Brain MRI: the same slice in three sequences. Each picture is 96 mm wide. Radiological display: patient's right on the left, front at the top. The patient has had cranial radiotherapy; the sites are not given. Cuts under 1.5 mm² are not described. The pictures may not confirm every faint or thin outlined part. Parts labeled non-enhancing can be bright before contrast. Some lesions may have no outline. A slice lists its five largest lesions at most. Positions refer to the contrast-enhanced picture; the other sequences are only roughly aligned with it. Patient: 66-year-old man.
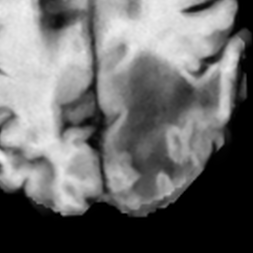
Unenhanced T1-weighted image.
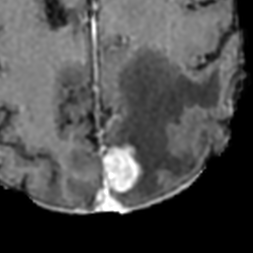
Post-contrast T1-weighted image.
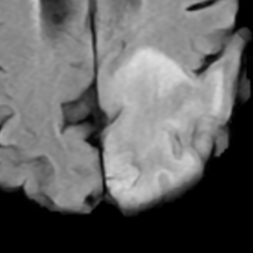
FLAIR image.
There is an enhancing metastasis in the left parietal lobe, measuring 19 × 16 mm. T2/FLAIR-bright signal around it, in keeping with edema, spans 63 × 47 mm.